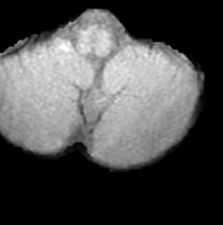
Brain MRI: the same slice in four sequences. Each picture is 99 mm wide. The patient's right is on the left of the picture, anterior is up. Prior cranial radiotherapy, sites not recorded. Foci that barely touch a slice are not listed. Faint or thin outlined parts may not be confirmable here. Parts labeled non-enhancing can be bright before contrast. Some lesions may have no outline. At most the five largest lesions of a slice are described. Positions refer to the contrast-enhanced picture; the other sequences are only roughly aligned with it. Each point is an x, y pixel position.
Unenhanced T1-weighted image.
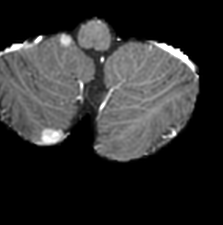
T1-weighted post-gadolinium image.
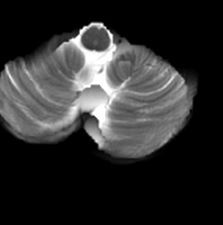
T2-weighted image.
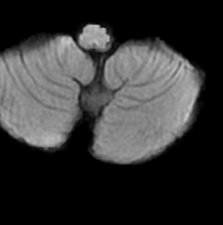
FLAIR image.
- An enhancing nodule, 11 × 8 mm, lies in the right cerebellar hemisphere. No surrounding edema is seen on this slice. Position: (48, 135).
- An enhancing lesion in the right cerebellar hemisphere measures 7 × 6 mm. In the picture: (66, 40).